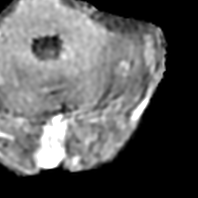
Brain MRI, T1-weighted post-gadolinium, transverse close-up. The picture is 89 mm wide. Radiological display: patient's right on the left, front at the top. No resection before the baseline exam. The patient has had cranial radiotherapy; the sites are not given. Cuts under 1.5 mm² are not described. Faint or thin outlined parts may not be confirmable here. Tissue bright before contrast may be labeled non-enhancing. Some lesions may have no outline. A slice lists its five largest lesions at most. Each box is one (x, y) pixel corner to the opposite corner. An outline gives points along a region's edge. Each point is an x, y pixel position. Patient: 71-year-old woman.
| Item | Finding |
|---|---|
| Lesion 1 | metastasis in the right cerebellar hemisphere, 4 mm in the part shown; box (0, 76) to (2, 85) |
| Lesion 2 | poorly enhancing lesion in the cerebellum near the midline, 5 × 4 mm; outline 45,85 49,85 50,90 44,95 40,93 40,89 |
| Lesion 3 | enhancing nodule near the tentorium on the left, 7 × 5 mm; outline 88,134 97,134 98,137 86,146 83,142 |
| Lesion 4 | enhancing metastasis in the left cerebellar hemisphere, 11 × 6 mm; outline 124,60 130,65 129,75 126,78 124,85 121,84 121,77 116,72 119,63 |